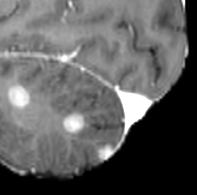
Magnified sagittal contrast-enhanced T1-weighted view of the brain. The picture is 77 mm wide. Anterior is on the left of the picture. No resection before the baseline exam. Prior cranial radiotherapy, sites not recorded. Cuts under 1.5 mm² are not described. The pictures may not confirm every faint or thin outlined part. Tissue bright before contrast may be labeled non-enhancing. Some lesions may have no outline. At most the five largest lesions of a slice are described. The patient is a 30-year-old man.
There is a metastasis in the right cerebellar hemisphere, measuring 11 × 9 mm. In the right cerebellar hemisphere there is a metastatic lesion, 10 × 9 mm. There is an enhancing metastasis in the right cerebellar hemisphere, measuring 8 × 6 mm.